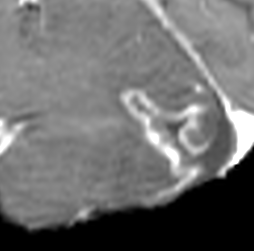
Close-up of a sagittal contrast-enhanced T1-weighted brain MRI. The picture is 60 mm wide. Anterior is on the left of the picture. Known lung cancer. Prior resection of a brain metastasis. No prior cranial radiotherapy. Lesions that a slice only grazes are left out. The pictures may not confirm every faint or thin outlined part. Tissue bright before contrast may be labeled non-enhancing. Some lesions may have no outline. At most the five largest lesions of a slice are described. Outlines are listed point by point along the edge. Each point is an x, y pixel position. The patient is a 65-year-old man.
{"cavity": "in the right cerebellar hemisphere, 25 × 8 mm; outline 135,98 146,106 150,116 163,122 181,117 188,119 179,132 179,140 186,145 190,155 207,158 207,176 198,176 193,167 186,167 180,159 184,157 163,143 166,137 149,124 147,116 138,113", "lesion 1": "enhancing tissue at the cavity margin in the right cerebellar hemisphere, 28 mm long and up to 7 mm thick; outline 126,86 146,88 165,111 181,111 189,102 207,106 205,116 198,119 199,131 188,132 187,135 190,143 208,144 208,152 182,160 188,167 196,168 195,182 176,189 178,181 170,178 169,163 146,142 140,125 120,107 120,91, leaving out outline 150,117 164,123 187,118 179,131 179,141 187,147 187,155 180,155 173,146 163,142 166,137 150,124"}